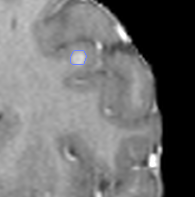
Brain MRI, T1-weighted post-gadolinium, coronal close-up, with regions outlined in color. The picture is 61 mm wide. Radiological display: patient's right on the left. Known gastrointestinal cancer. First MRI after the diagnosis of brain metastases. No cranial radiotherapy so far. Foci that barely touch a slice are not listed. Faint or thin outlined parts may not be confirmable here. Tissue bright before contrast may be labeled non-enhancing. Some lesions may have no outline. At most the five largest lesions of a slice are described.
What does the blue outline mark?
An enhancing nodule, 5 × 5 mm, lies in the left frontal lobe.